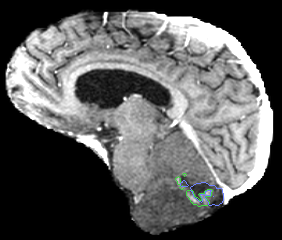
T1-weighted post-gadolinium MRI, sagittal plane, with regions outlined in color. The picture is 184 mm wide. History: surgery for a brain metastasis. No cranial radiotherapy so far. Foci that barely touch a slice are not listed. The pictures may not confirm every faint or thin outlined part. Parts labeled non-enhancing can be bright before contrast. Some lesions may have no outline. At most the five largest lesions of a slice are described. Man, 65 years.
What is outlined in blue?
There is a surgical cavity in the right cerebellar hemisphere, 23 × 13 mm on this slice.
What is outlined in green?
There is enhancing tissue at the cavity margin in the right cerebellar hemisphere, measuring 27 × 15 mm in four parts.